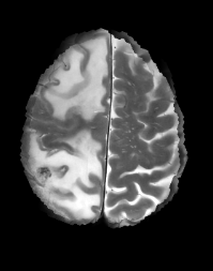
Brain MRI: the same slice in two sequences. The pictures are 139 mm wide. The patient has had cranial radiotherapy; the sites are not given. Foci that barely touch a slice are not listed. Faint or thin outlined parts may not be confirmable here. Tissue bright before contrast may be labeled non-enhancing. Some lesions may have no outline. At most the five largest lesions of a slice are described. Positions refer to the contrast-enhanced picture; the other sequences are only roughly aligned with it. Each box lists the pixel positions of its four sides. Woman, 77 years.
T2-weighted image.
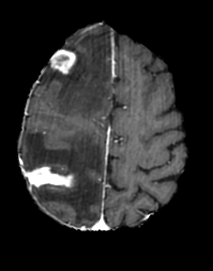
T1-weighted post-gadolinium image.
Findings: Two lesions are outlined on this slice. A metastasis, 30 × 17 mm, lies in the right parietal lobe. Surrounding edema measures 72 × 53 mm on this slice. In the picture: box left=29, top=165, right=75, bottom=189. An enhancing metastasis, 18 × 17 mm, lies in the right frontal lobe. A non-enhancing core lies within it. Surrounding edema measures 68 × 46 mm on this slice. Position: box left=51, top=49, right=77, bottom=75.
Impression: Multiple brain metastases.